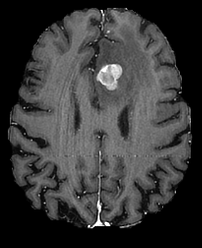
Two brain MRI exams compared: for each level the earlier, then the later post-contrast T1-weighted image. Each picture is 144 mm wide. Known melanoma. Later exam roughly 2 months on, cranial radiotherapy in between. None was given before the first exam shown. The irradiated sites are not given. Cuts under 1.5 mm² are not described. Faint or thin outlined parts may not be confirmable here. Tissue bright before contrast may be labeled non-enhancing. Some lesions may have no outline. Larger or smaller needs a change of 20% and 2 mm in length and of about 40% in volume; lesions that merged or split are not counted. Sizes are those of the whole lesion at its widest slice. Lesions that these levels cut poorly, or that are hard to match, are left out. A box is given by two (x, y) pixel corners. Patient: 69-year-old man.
Level 1, earlier: lesion in the paramedian frontal region, 3 mm, box (106, 30)-(110, 34).
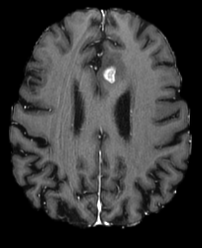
Level 1, later: the lesion in the paramedian frontal region measures 2 mm against 3 mm before (volume 0.02 to 0.006 mL), box (109, 32)-(111, 34).
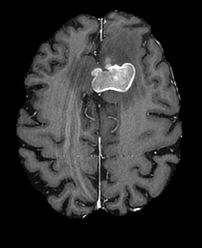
Level 2, earlier: lesion in the left cerebral hemisphere, 35 mm.
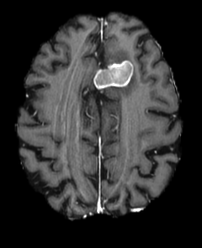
Level 2, later: the lesion in the left cerebral hemisphere measures 32 mm against 35 mm before (volume 14 to 9.1 mL).
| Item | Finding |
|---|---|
| Outlined metastases | 2 earlier, 2 later |
| Their volume | 14 to 9.1 mL |